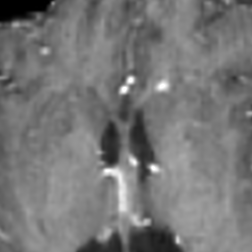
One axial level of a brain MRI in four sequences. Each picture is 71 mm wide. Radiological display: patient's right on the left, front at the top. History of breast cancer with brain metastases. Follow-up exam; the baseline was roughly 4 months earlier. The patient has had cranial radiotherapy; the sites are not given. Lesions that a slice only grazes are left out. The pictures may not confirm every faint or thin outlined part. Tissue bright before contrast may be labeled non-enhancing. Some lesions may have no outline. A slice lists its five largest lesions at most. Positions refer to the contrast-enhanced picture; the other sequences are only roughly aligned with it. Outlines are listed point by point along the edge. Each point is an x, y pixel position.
Post-contrast T1-weighted image.
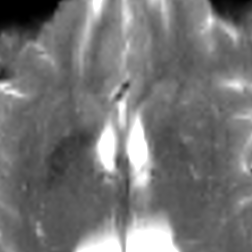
T2-weighted image.
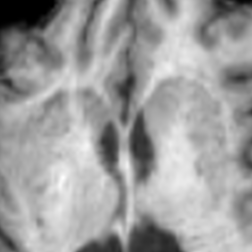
Pre-contrast T1-weighted image.
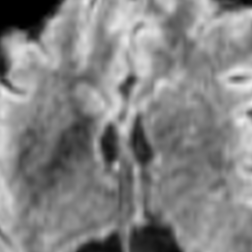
FLAIR image.
A metastasis in the left cerebral hemisphere measures 6 × 5 mm. T2/FLAIR-bright signal of 6 × 4 mm, in keeping with edema, is outlined beside it. In the picture: outline 160,79 169,80 171,89 168,94 163,91 160,94 154,93 154,85.